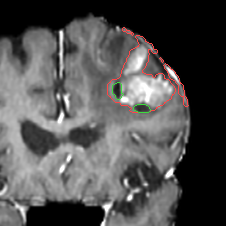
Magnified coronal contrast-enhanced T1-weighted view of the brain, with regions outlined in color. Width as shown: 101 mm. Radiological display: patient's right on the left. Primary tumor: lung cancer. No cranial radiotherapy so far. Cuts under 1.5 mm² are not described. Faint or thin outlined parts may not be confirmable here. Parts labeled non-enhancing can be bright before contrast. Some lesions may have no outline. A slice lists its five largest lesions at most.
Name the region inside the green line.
The non-enhancing core, 7 × 4 mm.
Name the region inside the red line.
There is an enhancing mass in the left frontal lobe, measuring 45 × 29 mm in three parts. A small part of it does not enhance.